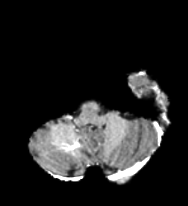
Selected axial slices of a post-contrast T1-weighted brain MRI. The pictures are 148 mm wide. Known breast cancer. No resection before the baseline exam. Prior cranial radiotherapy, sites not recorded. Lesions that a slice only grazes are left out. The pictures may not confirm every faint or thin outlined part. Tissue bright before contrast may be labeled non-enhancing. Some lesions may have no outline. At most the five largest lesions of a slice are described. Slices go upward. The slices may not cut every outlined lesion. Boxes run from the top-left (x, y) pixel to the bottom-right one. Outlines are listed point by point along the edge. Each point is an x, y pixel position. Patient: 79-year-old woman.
Slice 1: Enhancing tissue at the cavity margin in the brainstem, 5 × 4 mm, outline 85,119 88,119 88,123 83,124.
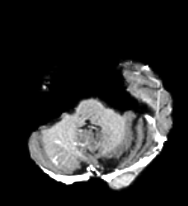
Slice 2: Enhancing tissue at the cavity margin in the brainstem, 4 mm, box (82, 118) to (86, 121); surgical cavity in the brainstem, 6 × 4 mm.
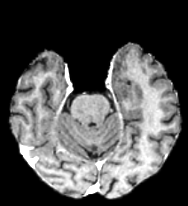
Slice 3: Poorly enhancing lesion in the left temporal lobe, 2 mm, box (168, 112) to (170, 114).
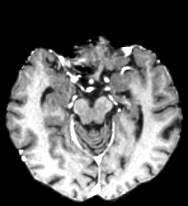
Slice 4: No metastasis is outlined at this level.
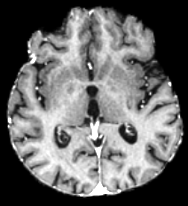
Slice 5: No metastasis is outlined at this level.
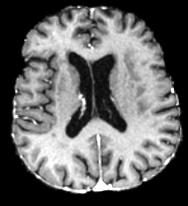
Slice 6: No metastasis recorded here.
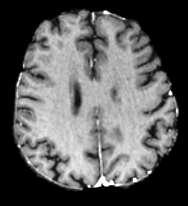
Slice 7: Faint lesion in the right frontal lobe, 4 mm, box (44, 42) to (48, 46).
Number of metastases: two; total tumor volume 0.02 mL. The largest by volume lies in the right frontal lobe and measures 4 mm. Surgical cavity in the brainstem, 6 × 5 mm, with 0.04 mL of enhancing tissue at its margin.